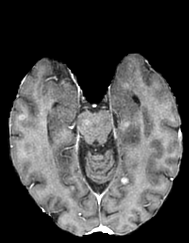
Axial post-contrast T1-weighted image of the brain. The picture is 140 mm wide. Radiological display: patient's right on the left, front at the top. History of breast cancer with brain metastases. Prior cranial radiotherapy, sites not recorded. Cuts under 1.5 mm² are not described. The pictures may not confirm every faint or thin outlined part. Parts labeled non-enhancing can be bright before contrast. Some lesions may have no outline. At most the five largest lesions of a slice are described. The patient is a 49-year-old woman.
Five metastases lie at this level. In the right temporal lobe there is a metastasis, 5 × 5 mm. An enhancing metastasis in the right temporo-occipital region measures 3 mm. An enhancing nodule near the midline measures 3 mm. There is a metastasis in the left temporo-occipital region, measuring 6 × 6 mm. There is an enhancing nodule in the left temporal lobe, measuring 3 mm.